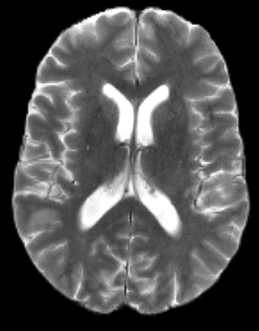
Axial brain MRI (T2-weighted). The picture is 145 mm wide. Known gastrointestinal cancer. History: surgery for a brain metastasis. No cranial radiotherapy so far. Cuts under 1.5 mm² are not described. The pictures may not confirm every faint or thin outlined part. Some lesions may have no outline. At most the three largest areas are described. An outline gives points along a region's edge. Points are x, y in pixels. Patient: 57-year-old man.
A lesion of 8 × 7 mm in the right temporoparietal region has surrounding bright signal, in keeping with edema, over 17 × 13 mm. Extent of the bright signal: outline 40,209 54,210 59,218 59,225 54,227 49,221 43,221 41,224 41,228 43,233 40,231 32,230 30,228 31,217.